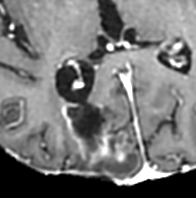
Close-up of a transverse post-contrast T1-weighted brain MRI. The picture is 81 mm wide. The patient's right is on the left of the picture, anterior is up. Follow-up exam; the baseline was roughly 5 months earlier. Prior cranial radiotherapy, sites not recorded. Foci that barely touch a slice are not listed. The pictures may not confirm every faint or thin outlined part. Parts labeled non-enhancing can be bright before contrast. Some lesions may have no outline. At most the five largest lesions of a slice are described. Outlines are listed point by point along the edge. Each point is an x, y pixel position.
- A resection cavity of 32 × 25 mm lies in the right parieto-occipital region. Position: outline 78,104 93,104 107,109 116,115 121,126 121,142 111,149 108,139 111,136 105,129 99,137 102,143 91,155 92,161 96,156 105,158 103,172 99,177 86,177 74,165 77,152 82,150 83,157 85,157 86,146 80,138 74,138 72,119 67,116 66,109.
- In the right parieto-occipital region there is enhancing tissue at the cavity margin, 35 × 15 mm in four parts. Location in the picture: largest parts at outline 61,104 75,104 74,108 71,106 66,111 67,114 72,118 72,125 73,126 72,131 69,130 69,127 64,117 60,113 and outline 104,129 107,134 111,135 109,139 111,156 108,158 96,157 92,162 91,153 97,149 98,143 101,142 99,135 and outline 115,143 119,143 121,149 126,155 126,158 122,162 115,159 116,155 116,153 114,150.